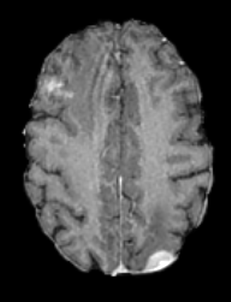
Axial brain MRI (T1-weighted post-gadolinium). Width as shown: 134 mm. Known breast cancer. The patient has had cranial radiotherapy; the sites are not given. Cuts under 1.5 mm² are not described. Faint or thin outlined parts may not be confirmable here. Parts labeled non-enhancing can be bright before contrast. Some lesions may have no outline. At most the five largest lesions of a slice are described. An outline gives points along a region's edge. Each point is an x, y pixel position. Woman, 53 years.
A metastasis in the right frontal lobe measures 19 × 11 mm. Location in the picture: outline 54,77 58,80 63,80 64,88 72,92 73,97 56,97 48,94 45,91 44,82. A poorly enhancing lesion in the right frontoparietal region measures 5 × 3 mm. In the picture: outline 91,181 93,183 92,190 89,190 89,182. There is an enhancing lesion in the left parieto-occipital region, measuring 20 × 12 mm. Position: outline 158,250 168,250 176,257 172,264 167,266 165,269 145,273 145,265 148,263 150,254.